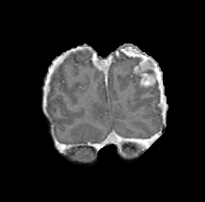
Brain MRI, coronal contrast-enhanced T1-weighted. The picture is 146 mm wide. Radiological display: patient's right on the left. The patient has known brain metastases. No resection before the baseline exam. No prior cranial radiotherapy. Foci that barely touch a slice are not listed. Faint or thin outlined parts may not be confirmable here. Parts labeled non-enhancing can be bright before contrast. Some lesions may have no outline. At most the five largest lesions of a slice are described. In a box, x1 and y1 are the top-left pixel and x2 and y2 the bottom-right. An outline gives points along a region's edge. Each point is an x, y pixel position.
- Two lesions are outlined on this slice.
- There is a thin, surface-based enhancing metastasis over the right parieto-occipital region, measuring 59 mm long and up to 6 mm thick. Position: outline 84,43 88,46 91,46 93,48 92,51 86,48 83,50 73,51 54,70 51,75 48,84 49,90 46,97 46,111 49,116 44,115 42,109 43,84 48,72 48,67 57,56 60,56 63,52 71,48 81,46.
- A plaque-like enhancing deposit over the left cerebral hemisphere measures 65 mm from end to end in two parts. In the picture: parts at outline 125,43 132,43 143,52 154,58 162,71 164,94 166,95 166,102 169,105 169,110 166,115 166,125 162,115 163,111 161,110 160,105 161,92 159,89 159,82 157,80 156,73 150,69 144,72 135,73 134,68 136,66 138,67 139,63 144,60 139,57 129,57 123,53 120,50 120,46 122,46 and box x1=140 y1=74 x2=156 y2=87.